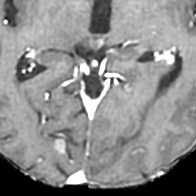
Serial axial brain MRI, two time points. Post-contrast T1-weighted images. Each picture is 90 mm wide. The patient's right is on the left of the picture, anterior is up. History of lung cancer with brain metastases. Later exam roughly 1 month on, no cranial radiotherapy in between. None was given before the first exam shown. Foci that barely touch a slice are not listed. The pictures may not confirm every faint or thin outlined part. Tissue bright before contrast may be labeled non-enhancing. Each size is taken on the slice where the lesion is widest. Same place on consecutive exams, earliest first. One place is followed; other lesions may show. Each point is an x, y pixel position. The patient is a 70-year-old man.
First exam: 9 × 7 mm, 0.16 mL, (60, 146).
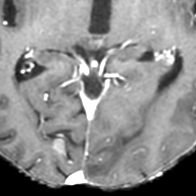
Second exam: 8 × 7 mm, 0.18 mL, (59, 145).
{"lesion": "lesion in the right occipital lobe", "second exam": "measures about the same, 8 mm"}